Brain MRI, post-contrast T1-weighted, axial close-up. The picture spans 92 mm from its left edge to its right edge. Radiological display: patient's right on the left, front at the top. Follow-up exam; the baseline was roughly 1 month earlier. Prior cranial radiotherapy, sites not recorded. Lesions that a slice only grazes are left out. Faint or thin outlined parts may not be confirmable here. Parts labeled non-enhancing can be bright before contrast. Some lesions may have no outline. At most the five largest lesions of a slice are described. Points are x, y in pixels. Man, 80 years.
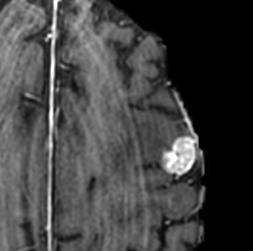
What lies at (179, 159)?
There is a plaque-like enhancing deposit over the left frontal region, measuring 42 mm from end to end in two parts. A small part of it does not enhance.